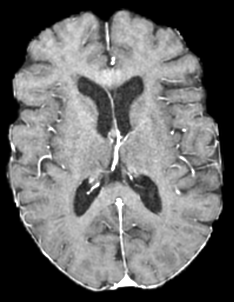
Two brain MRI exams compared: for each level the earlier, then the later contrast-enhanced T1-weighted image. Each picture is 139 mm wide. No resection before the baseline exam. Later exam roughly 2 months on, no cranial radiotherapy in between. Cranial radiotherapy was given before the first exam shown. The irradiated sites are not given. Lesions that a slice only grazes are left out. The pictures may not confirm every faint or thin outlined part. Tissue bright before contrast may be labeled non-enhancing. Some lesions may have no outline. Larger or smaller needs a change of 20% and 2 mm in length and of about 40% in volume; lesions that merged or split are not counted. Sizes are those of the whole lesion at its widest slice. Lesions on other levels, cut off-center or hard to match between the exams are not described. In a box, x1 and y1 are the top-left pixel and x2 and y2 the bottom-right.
Level 1, earlier: no lesion outlined.
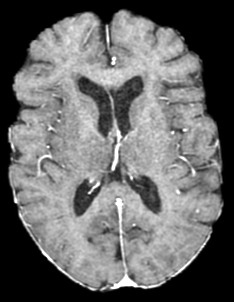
Level 1, later: the lesion in the left temporoparietal region is new, measuring 3 mm, box x1=197 y1=208 x2=199 y2=213.
Findings: Outlined metastases on the whole exam: none earlier, one now. Their volume is 0.009 mL, previously 0 mL. Among the lesions described: one new.
Impression: New lesion in the left temporoparietal region.